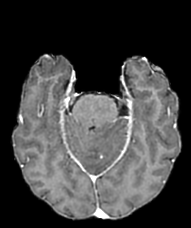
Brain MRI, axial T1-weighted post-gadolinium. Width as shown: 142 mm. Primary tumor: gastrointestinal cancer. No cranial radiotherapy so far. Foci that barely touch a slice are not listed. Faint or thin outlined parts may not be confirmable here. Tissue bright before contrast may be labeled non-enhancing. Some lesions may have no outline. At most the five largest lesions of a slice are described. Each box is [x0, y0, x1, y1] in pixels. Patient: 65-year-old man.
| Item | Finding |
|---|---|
| Lesion 1 | enhancing nodule in the cerebellum near the midline, 4 mm; box [99, 155, 103, 160] |